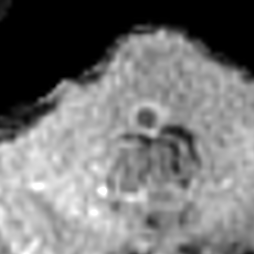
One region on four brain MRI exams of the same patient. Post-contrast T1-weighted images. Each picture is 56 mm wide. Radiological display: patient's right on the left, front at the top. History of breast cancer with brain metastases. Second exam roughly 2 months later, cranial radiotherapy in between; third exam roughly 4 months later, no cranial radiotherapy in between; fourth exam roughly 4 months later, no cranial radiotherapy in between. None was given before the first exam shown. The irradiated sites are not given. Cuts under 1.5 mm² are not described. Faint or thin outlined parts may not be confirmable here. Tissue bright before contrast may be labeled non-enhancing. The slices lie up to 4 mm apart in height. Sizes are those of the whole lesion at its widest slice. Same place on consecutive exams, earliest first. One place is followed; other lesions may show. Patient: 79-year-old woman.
First exam: 10 × 8 mm, 0.30 mL.
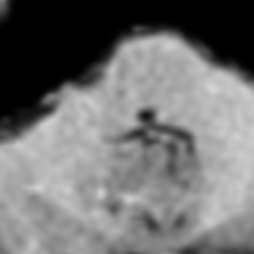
Second exam: 9 × 5 mm, 0.09 mL, faint.
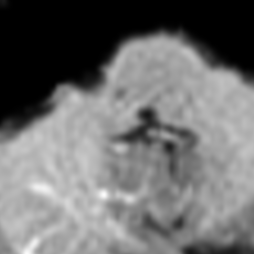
Third exam: 4 mm, 0.04 mL in two parts, faint.
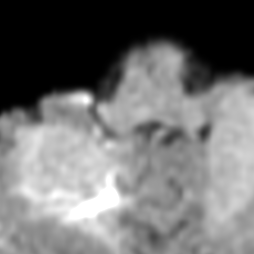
Fourth exam: 5 × 4 mm, 0.03 mL in two parts, faint.
A lesion in the brainstem is followed. On the second exam, it measures 9 mm against 10 mm before (volume 0.30 to 0.09 mL). On the third exam, it has a surgical cavity outlined in its place, with 4 mm of enhancing tissue at its margin. On the fourth exam, it has a volume of 0.03 mL, previously 0.04 mL.